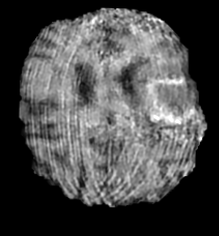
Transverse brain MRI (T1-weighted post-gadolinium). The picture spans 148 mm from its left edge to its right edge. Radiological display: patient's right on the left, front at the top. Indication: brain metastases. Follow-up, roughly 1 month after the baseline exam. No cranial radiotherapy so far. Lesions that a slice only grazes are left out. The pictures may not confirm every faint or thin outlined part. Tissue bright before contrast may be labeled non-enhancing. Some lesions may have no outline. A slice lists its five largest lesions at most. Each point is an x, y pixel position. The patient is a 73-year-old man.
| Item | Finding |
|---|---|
| Cavity | in the left frontal lobe, 29 × 24 mm; (175, 98) |
| Lesion 1 | enhancement along the surgical cavity in the left frontal lobe, 39 mm long and up to 12 mm thick; (157, 112) |